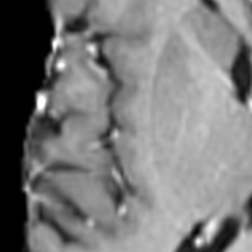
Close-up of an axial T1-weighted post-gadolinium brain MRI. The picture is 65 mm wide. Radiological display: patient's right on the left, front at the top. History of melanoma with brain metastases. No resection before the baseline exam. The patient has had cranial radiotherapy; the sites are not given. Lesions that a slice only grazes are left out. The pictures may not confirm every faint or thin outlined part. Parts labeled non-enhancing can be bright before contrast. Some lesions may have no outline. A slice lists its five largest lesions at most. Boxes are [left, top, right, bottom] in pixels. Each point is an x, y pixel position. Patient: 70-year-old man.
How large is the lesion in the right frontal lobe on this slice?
About 4 mm.
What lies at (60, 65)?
In the right frontal lobe there is an enhancing metastasis, 4 mm.